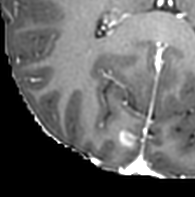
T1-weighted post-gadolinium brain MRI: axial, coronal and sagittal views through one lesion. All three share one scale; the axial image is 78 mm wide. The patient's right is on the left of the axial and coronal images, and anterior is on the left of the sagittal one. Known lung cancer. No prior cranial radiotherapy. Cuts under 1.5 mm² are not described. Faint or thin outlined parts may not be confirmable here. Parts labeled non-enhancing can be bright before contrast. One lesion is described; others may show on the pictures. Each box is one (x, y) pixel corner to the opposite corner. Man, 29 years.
Axial: 9 × 7 mm, box (119, 129) to (137, 147).
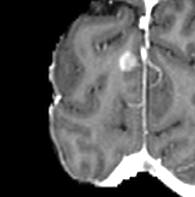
Coronal: 9 × 8 mm, box (119, 50) to (137, 72).
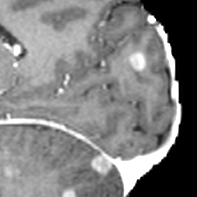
Sagittal: 9 × 8 mm, box (129, 50) to (147, 72).
There is an enhancing lesion in the right parieto-occipital region. It measures 9 × 7 mm in the axial plane and 8 mm in total height, with a volume of 0.23 mL.